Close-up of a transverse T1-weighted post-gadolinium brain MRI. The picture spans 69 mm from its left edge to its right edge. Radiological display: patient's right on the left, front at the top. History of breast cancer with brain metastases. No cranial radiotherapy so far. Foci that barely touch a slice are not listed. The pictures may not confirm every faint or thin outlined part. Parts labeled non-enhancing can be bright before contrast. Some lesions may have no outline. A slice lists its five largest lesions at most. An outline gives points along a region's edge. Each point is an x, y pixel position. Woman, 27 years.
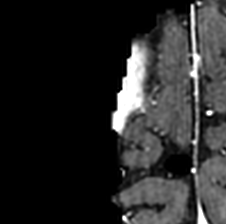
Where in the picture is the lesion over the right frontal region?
Outline (133, 40) (141, 44) (148, 56) (145, 64) (148, 75) (142, 84) (143, 106) (129, 116) (125, 128) (118, 133) (113, 128) (113, 112) (118, 108) (118, 93) (122, 89) (122, 78) (127, 74) (127, 59) (131, 55).
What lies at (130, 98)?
There is a sheet-like enhancing lesion over the right frontal region, measuring 29 × 9 mm.